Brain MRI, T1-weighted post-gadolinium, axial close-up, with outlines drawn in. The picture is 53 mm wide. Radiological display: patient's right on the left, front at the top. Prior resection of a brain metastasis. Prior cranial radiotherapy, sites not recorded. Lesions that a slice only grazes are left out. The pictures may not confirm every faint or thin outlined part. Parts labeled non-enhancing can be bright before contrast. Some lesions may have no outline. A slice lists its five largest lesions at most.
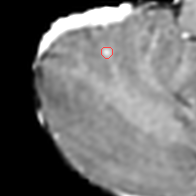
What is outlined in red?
There is a metastasis in the right cerebellar hemisphere, measuring 3 mm.